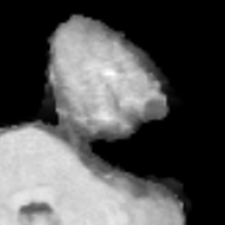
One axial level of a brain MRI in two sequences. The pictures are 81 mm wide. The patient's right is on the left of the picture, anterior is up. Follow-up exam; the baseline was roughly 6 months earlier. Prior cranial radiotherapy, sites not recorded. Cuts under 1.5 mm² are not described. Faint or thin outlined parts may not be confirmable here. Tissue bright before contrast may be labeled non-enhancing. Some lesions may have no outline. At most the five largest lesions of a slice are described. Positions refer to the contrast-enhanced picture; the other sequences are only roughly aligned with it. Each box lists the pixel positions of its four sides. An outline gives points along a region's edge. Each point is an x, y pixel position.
Unenhanced T1-weighted image.
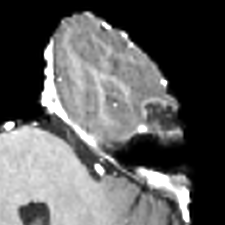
Post-contrast T1-weighted image.
{"cavity": "in the left temporal lobe, 15 × 9 mm; box left=146, top=102, right=179, bottom=132", "lesion 1": "enhancement along the surgical cavity over the left temporal region, 18 mm from end to end in two parts; parts at outline (146, 98) (163, 98) (175, 102) (178, 112) (173, 112) (169, 106) (163, 107) (157, 102) (149, 102) (146, 106) (147, 118) (144, 119) (141, 117) (141, 101) and outline (158, 121) (161, 130) (164, 132) (176, 131) (179, 128) (180, 132) (178, 136) (177, 137) (165, 137) (163, 133) (157, 132) (156, 130) (156, 122)"}